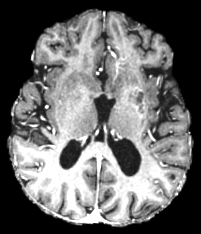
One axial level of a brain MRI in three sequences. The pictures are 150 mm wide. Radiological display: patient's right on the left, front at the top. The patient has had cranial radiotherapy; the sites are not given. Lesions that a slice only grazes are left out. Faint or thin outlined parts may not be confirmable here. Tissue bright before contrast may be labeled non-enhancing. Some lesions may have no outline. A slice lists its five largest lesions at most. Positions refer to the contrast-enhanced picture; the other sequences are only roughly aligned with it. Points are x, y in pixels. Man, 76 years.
T1-weighted post-gadolinium image.
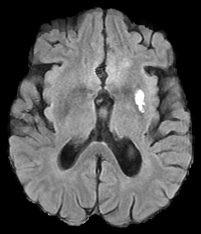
FLAIR image.
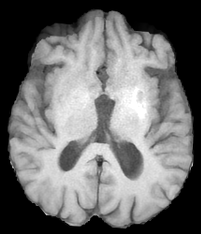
Pre-contrast T1-weighted image.
In the left deep gray matter there is a lesion, 24 × 11 mm. It has a part labeled non-enhancing. In the picture: (137, 101).